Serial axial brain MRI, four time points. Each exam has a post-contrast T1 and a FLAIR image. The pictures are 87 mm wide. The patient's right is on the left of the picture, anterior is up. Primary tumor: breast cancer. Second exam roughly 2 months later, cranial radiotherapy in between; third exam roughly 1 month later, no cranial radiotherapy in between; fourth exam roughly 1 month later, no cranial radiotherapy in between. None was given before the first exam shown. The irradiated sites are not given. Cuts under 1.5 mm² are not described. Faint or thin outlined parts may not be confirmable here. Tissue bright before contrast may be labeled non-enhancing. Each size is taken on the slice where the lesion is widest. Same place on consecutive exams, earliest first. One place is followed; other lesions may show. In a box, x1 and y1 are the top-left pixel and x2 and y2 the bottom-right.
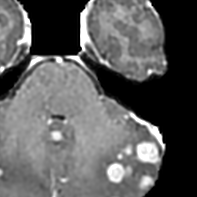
First exam: 18 × 10 mm, 1.0 mL, parts at box x1=118 y1=145 x2=133 y2=159 and box x1=135 y1=142 x2=160 y2=164.
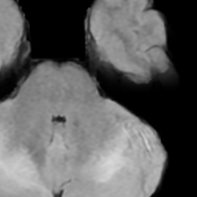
First exam, FLAIR: edema 38 × 30 mm at this level.
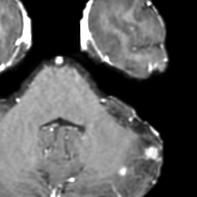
Second exam: 6 × 6 mm, 0.10 mL in four parts, box x1=145 y1=147 x2=156 y2=159.
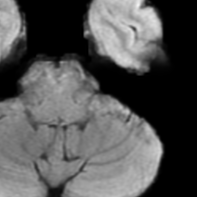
Second exam, FLAIR image.
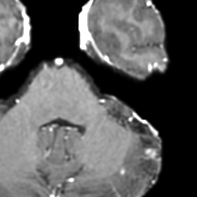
Third exam: 6 × 4 mm, 0.07 mL in two parts, box x1=145 y1=148 x2=156 y2=158.
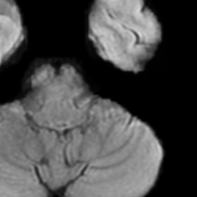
Third exam, FLAIR image.
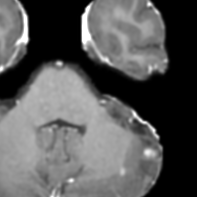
Fourth exam: 6 × 5 mm, 0.15 mL in three parts, box x1=143 y1=148 x2=156 y2=159.
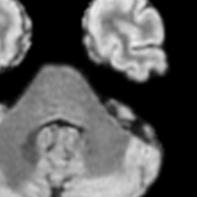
Fourth exam, FLAIR image.
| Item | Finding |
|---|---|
| Lesion | metastasis in the left cerebellar hemisphere |
| Second exam | has a volume of 0.10 mL, previously 1.0 mL |
| Third exam | has a volume of 0.07 mL, previously 0.10 mL |
| Fourth exam | has a volume of 0.15 mL, previously 0.07 mL |